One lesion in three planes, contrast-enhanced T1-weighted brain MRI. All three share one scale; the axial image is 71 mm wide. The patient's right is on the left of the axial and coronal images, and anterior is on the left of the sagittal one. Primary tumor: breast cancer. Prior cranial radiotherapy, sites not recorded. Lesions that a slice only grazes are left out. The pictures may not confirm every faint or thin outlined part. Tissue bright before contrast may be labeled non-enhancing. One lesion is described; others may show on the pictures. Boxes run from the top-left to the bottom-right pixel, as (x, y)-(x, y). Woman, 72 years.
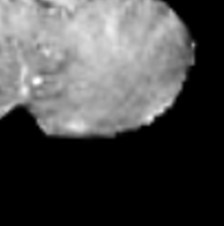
Axial: 8 × 6 mm, box (66, 112)-(88, 132).
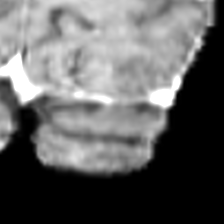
Coronal: 8 × 8 mm, box (66, 143)-(88, 166).
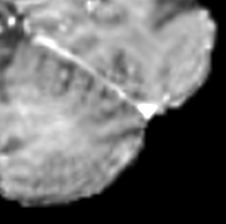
Sagittal: 8 × 6 mm, box (112, 143)-(132, 166).
There is an enhancing lesion in the left cerebellar hemisphere. Overall size: 8 × 6 mm axially, 7 mm craniocaudally; volume 0.13 mL.